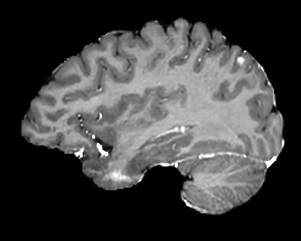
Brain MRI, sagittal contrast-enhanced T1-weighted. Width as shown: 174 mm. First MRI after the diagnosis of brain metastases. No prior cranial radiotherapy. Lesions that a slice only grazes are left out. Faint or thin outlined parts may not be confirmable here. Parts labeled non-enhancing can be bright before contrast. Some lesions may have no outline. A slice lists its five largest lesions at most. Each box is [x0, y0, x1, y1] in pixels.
A metastasis in the left parieto-occipital region measures 6 × 6 mm. Position: box [236, 57, 245, 67].